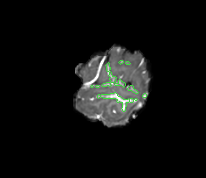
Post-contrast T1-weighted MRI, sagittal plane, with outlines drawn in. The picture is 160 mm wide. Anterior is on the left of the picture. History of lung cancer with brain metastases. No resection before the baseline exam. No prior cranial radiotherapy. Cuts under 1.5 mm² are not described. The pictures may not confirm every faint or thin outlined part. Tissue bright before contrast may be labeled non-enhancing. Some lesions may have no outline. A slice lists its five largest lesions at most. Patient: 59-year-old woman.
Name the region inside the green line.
An enhancing metastasis in the right cerebral hemisphere measures 37 × 21 mm in six parts. An enhancing mass in the right temporoparietal region measures 37 × 15 mm in four parts. Over the right parietal region there is a sheet-like enhancing lesion, 9 mm from end to end in two parts. Its enhancement is faint at this level.